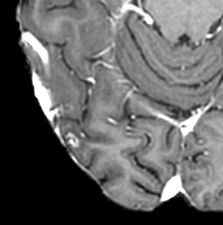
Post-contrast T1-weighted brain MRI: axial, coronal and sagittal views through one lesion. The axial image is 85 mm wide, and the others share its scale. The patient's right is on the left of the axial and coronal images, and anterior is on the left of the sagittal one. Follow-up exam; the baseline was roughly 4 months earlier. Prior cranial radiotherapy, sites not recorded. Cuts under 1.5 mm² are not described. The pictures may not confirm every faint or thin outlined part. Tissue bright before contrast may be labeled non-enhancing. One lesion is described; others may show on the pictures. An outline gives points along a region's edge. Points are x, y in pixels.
Axial: 7 × 5 mm, outline 68,133 74,133 80,139 80,147 72,148 67,143 68,140 66,137.
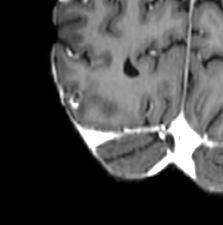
Coronal: 10 × 5 mm, outline 81,87 85,87 82,94 83,98 79,100 78,109 73,110 67,101 70,97 75,96.
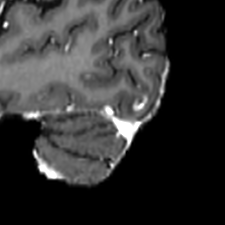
Sagittal: 8 × 6 mm, outline 143,96 148,98 148,104 136,115 133,111 133,101.
- The images show a metastasis near the tentorium on the right.
- It measures 7 × 5 mm in the axial plane and 10 mm in total height, with a volume of 0.12 mL.